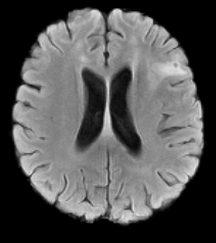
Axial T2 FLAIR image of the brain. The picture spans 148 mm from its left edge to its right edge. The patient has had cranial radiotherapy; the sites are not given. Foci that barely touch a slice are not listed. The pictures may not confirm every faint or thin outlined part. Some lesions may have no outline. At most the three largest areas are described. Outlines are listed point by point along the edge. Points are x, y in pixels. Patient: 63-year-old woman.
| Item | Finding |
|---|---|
| Edema 1 | 25 × 14 mm in the left frontal lobe; outline 172,59 180,59 180,62 173,62 171,65 171,69 173,71 176,72 179,71 181,67 187,72 186,75 161,77 158,76 151,69 155,64 159,64 161,62 167,62 |
| Edema 2 | 7 × 6 mm; outline 133,36 136,36 137,45 131,45 131,38 |